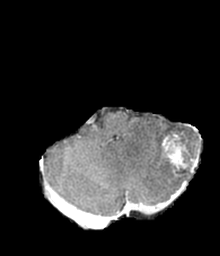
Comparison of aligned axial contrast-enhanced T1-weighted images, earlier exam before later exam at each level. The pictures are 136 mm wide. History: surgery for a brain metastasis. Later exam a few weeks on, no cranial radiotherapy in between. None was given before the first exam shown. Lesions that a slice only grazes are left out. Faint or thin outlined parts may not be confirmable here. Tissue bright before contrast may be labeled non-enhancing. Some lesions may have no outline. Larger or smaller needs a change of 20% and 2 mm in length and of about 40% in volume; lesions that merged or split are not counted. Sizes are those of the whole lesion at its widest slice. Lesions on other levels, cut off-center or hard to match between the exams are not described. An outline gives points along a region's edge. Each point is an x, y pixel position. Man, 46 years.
Level 1, earlier: no outline yet at the place of the later lesion.
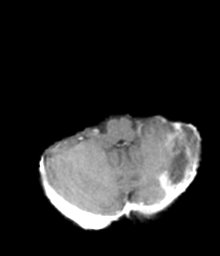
Level 1, later: the enhancement along the surgical cavity in the left cerebellar hemisphere was not there before and measures 16 mm, outline 164,171 168,171 168,178 172,181 172,189 169,188 164,179 163,179 161,181 165,186 166,192 169,196 165,194 165,192 158,182 158,177.
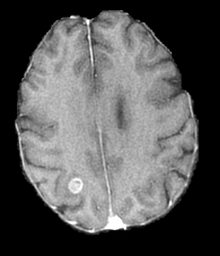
Level 2, earlier: lesion in the right frontoparietal region, 11 mm, outline 74,177 80,177 84,184 82,191 79,193 72,193 69,191 69,182.
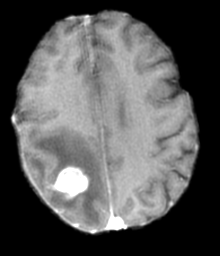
Level 2, later: the lesion in the right frontoparietal region increased from 11 to 26 mm, outline 67,166 81,168 89,178 87,192 69,201 63,199 63,195 50,189 60,171.
- Among the lesions described: one larger and one new.